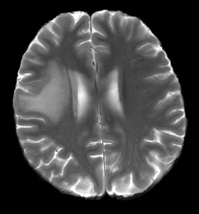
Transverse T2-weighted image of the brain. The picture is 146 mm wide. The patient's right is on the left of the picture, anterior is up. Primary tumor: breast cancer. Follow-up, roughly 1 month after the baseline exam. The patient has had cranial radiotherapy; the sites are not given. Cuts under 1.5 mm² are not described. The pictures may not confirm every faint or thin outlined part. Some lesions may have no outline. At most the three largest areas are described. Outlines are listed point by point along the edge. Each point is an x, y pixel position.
Findings: An area of bright signal 49 × 41 mm across, edema or treatment change, touches no outlined lesion on this slice. Extent of the bright signal: outline 52,59 62,68 75,69 78,75 77,91 71,90 69,103 56,124 39,112 22,109 17,99 19,92 35,92 38,89 38,82.